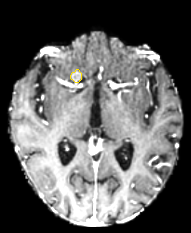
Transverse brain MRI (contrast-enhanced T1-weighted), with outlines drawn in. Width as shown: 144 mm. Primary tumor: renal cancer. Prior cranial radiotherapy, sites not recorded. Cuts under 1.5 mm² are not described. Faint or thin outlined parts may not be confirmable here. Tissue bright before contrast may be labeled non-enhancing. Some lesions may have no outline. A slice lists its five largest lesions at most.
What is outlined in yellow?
In the right cerebral hemisphere there is an enhancing metastasis, 9 × 8 mm.